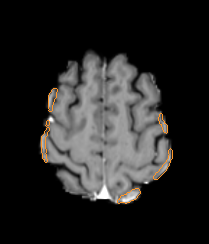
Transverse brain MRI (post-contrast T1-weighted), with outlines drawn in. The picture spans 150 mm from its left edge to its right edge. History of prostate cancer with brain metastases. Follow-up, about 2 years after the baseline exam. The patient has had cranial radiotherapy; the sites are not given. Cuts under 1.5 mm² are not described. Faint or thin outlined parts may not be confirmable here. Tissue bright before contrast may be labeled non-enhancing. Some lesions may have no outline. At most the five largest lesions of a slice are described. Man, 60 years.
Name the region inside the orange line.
A plaque-like enhancing deposit, 30 mm from end to end in two parts, lies over the right frontoparietal region. Its enhancement is faint at this level. A plaque-like enhancing deposit over the right frontal region measures 17 × 6 mm. Over the left cerebral hemisphere there is a thin, surface-based enhancing metastasis, 18 mm long and up to 6 mm thick. Over the left frontoparietal region there is a plaque-like enhancing deposit, 24 mm long and up to 4 mm thick. It is faint on this slice. A sheet-like enhancing lesion over the left frontoparietal region measures 14 mm long and up to 3 mm thick.